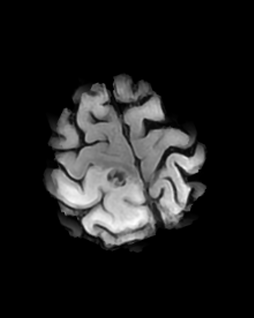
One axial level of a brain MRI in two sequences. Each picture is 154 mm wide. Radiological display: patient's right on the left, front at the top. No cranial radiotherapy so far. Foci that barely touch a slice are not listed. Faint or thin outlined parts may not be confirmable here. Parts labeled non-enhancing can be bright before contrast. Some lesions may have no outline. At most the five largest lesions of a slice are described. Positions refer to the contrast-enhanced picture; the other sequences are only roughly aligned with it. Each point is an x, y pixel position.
T2 FLAIR image.
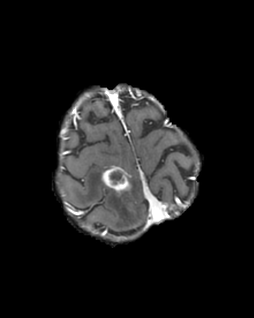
T1-weighted post-gadolinium image.
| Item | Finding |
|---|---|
| Lesion 1 | metastasis in the right frontoparietal region, 21 × 16 mm, rim-enhancing, edema 58 × 35 mm; (117, 178) |